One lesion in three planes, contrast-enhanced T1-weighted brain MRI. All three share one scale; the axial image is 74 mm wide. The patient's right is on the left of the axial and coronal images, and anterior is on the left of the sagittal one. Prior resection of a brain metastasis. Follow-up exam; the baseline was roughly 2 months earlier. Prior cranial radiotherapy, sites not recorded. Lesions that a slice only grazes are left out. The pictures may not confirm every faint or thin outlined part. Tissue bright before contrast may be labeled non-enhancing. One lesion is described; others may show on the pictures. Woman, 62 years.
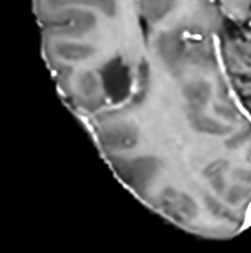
Axial: 16 mm long and up to 3 mm thick.
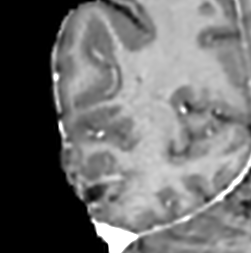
Coronal: 13 × 8 mm in two parts.
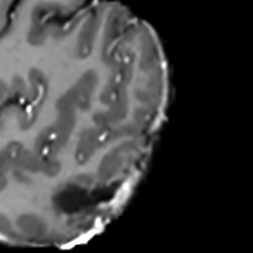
Sagittal: 10 × 7 mm in two parts.
The images show enhancement along the surgical cavity in the right temporal lobe. It extends over 18 mm in the axial plane and 13 mm in height; volume 0.18 mL.